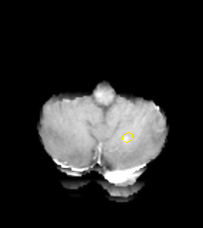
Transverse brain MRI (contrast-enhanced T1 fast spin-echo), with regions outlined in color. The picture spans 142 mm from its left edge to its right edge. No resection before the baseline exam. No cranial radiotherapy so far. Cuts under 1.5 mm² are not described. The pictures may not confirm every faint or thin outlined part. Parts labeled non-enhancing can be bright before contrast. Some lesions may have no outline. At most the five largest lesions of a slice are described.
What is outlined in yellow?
There is a poorly enhancing lesion in the left cerebellar hemisphere, measuring 7 × 6 mm.